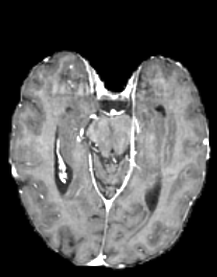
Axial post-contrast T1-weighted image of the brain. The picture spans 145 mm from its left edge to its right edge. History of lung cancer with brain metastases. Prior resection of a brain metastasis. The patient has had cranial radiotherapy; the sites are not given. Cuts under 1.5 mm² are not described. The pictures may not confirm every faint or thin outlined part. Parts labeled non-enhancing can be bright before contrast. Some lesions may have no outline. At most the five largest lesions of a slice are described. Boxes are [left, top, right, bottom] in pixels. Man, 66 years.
- In the right temporal lobe there is an enhancing lesion, 4 mm. Location in the picture: box [68, 64, 73, 68].